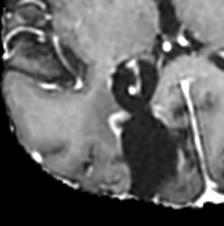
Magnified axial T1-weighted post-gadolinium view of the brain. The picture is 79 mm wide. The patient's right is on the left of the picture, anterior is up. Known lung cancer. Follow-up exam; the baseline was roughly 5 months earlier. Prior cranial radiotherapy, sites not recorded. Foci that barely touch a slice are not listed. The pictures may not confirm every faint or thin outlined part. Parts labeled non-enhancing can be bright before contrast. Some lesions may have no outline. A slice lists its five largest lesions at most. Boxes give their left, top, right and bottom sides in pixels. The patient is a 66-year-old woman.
Postoperative cavity in the right parieto-occipital region, 34 × 26 mm. Position: box left=114, top=104, right=185, bottom=199. In the right parietal lobe there is enhancement along the surgical cavity, 21 × 9 mm in two parts. Position: parts at box left=108, top=110, right=126, bottom=137 and box left=154, top=104, right=163, bottom=116.